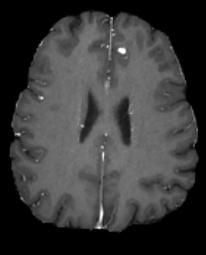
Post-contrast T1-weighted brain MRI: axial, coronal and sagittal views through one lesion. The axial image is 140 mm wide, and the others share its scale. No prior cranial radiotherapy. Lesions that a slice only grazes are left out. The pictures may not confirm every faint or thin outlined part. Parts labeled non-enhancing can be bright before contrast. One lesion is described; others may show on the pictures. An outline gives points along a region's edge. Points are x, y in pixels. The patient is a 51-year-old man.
Axial: 10 × 6 mm, outline 118,47 126,48 127,59 124,58 125,57 124,56 118,54 117,52.
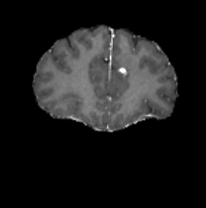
Coronal: 9 × 8 mm, outline 118,65 125,65 126,66 126,70 127,71 127,75 126,76 124,77 118,75 117,72.
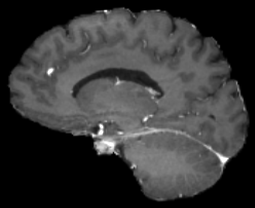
Sagittal: 9 × 6 mm, outline 51,65 55,65 56,71 55,74 49,77 47,75 47,69.
{"lesion": "ring-enhancing lesion in the left frontal lobe", "size": "10 × 6 mm axial, 8 mm high, 0.17 mL", "non-enhancing core": "47%"}